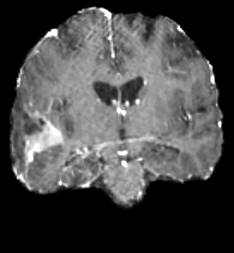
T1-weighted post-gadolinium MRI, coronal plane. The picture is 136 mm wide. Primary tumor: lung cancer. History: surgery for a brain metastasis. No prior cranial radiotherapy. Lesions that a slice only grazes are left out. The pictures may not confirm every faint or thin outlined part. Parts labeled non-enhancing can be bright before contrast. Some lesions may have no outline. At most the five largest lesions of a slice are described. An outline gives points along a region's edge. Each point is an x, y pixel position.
A resection cavity of 30 × 24 mm lies in the right cerebral hemisphere. Position: outline 25,111 40,112 51,120 64,134 64,143 40,154 26,154 21,141 24,137 24,132 21,130 24,120 21,115.